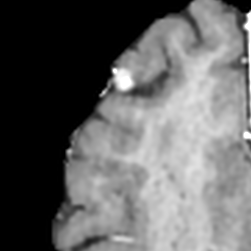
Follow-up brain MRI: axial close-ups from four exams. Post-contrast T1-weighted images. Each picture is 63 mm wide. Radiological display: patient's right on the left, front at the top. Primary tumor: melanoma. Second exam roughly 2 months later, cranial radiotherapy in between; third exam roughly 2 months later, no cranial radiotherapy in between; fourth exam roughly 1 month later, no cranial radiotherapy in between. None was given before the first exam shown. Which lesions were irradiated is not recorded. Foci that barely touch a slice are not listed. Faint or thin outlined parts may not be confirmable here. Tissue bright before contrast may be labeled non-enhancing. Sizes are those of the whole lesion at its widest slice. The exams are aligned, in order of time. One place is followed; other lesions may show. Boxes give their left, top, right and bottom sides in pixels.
First exam: 7 × 5 mm, 0.07 mL, box left=113, top=69, right=133, bottom=91.
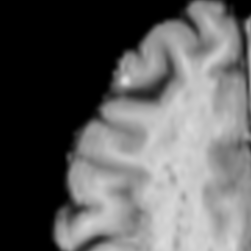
Second exam: 3 mm, 0.01 mL, box left=121, top=77, right=133, bottom=86.
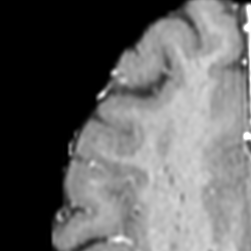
Third exam: 3 mm, 0.006 mL, box left=119, top=74, right=127, bottom=83.
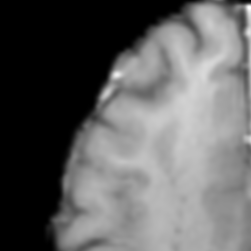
Fourth exam: 2 mm, 0.007 mL, faint, box left=122, top=80, right=130, bottom=88.
A metastasis at the surface of the right frontal lobe is followed. On the second exam, it has shrunk from 7 to 3 mm. On the third exam, it measures 3 mm against 3 mm before (volume 0.01 to 0.006 mL). On the fourth exam, it measures 2 mm against 3 mm before (volume 0.006 to 0.007 mL).